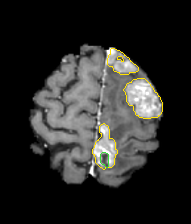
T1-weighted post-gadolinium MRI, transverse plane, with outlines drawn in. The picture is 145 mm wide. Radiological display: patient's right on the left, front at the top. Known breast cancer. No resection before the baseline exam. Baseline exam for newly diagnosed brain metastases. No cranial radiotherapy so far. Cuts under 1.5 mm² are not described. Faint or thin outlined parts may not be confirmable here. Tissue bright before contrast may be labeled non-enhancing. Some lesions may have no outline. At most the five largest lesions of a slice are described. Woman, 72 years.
Yellow: tumor; green: non-enhancing core.
Findings: Three lesions are outlined on this slice. An enhancing lesion in the left frontoparietal region measures 34 × 18 mm. It has a non-enhancing center. An enhancing lesion in the left frontal lobe measures 26 × 15 mm. An enhancing mass, 34 × 25 mm, lies in the left frontal lobe.